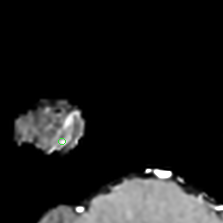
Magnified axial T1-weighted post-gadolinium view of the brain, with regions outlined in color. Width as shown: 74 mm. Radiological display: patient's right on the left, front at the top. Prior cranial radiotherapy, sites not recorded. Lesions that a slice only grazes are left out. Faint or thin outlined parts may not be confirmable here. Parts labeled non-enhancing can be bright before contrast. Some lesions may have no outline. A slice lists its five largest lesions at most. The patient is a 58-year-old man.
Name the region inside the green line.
There is an enhancing lesion in the right temporal lobe, measuring 2 mm.